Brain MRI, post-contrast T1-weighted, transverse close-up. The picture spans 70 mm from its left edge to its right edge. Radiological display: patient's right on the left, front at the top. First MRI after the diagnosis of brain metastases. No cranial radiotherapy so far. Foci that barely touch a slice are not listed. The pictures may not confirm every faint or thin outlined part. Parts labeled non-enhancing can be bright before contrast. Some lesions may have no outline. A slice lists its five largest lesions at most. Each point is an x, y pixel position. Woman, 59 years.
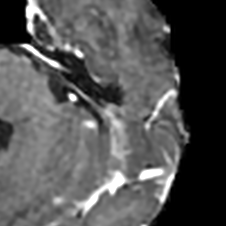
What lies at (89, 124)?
In the left cerebellar hemisphere there is an enhancing lesion, 5 mm.
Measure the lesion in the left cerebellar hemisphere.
About 5 mm.
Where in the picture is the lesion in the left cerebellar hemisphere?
(89, 124).